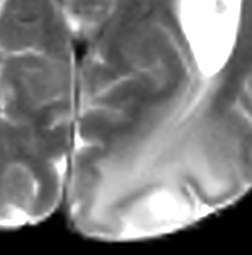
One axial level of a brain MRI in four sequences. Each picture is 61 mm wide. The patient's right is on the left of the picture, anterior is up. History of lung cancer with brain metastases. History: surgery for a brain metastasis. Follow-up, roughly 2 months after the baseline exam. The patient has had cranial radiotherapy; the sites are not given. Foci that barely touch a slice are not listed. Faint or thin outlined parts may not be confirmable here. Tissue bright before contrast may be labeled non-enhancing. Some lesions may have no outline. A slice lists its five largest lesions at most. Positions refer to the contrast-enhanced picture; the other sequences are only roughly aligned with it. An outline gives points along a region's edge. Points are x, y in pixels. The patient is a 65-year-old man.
T2-weighted image.
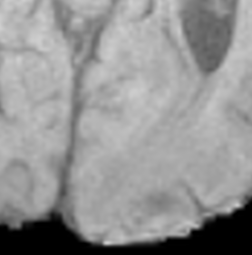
Pre-contrast T1-weighted image.
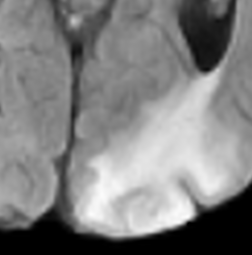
T2 FLAIR image.
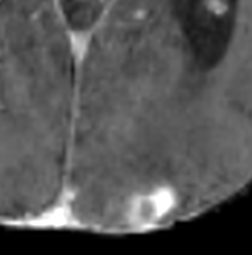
T1-weighted post-gadolinium image.
{"lesion 1": "enhancing metastasis in the left parieto-occipital region, 15 × 11 mm, small non-enhancing parts, edema 49 × 31 mm; outline 154,184 170,185 180,204 159,228 148,234 133,233 123,222 123,201"}